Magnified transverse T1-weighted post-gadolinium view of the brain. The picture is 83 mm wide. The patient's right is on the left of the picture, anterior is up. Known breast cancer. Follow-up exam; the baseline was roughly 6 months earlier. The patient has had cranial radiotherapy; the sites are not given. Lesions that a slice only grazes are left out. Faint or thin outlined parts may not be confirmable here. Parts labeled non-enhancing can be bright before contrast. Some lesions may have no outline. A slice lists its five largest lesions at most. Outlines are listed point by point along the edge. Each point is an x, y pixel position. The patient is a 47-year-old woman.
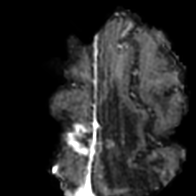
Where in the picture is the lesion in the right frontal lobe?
Outline 78,120 90,127 85,135 93,140 85,156 72,151 64,139.
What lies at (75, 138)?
An enhancing lesion in the right frontal lobe measures 15 × 11 mm. A small part of it does not enhance.
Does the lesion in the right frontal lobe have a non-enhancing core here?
Yes, a non-enhancing core is outlined in it.